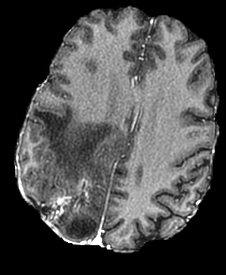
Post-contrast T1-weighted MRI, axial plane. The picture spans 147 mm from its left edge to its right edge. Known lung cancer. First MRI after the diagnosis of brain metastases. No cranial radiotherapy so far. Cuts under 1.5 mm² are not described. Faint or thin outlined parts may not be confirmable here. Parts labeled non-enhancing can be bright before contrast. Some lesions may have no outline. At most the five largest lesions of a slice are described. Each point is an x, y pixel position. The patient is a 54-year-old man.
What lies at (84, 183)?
Enhancing tissue at the cavity margin in the right parietal lobe measures 32 × 22 mm in four parts.